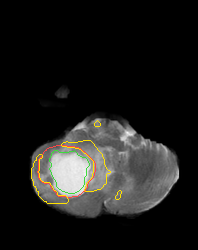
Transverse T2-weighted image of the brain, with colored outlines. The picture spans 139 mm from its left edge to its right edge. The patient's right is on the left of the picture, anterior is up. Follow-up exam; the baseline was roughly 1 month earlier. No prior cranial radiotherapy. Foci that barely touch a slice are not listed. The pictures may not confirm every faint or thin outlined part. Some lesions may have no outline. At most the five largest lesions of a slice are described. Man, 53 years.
Red: tumor; green: non-enhancing core; yellow: T2-bright signal (edema).
- A lesion in the right posterior fossa measures 41 × 38 mm. Bright T2/FLAIR signal (edema) of 42 × 26 mm is outlined beside it.